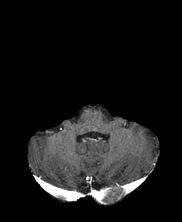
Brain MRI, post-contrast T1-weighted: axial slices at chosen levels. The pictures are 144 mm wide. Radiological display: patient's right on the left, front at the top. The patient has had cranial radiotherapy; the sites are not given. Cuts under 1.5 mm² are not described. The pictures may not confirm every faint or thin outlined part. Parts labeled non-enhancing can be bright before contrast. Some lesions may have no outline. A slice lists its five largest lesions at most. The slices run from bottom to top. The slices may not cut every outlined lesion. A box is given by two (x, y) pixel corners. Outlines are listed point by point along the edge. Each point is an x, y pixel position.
Slice 1: No metastasis is outlined at this level.
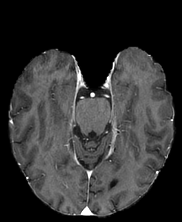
Slice 2: No metastasis recorded here.
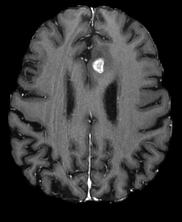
Slice 3: Metastasis in the left frontal lobe, 13 × 11 mm, outline (97, 58) (103, 58) (105, 60) (103, 73) (96, 73) (93, 69) (93, 62); metastatic lesion in the paramedian frontal region, 2 mm, box (98, 27)-(100, 29).
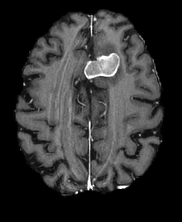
Slice 4: Lesion in the left frontal lobe, 32 × 22 mm, outline (110, 53) (117, 53) (120, 56) (120, 66) (117, 74) (114, 77) (98, 77) (90, 80) (86, 78) (84, 74) (86, 62) (94, 60) (96, 56) (106, 56).
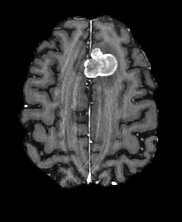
Slice 5: Metastatic lesion in the left frontal lobe, 29 × 25 mm, outline (95, 48) (100, 48) (104, 54) (112, 54) (118, 60) (118, 69) (112, 76) (95, 78) (85, 76) (85, 60) (91, 57) (91, 51).
The exam shows two outlined metastases, 9.1 mL in all. The largest by volume lies in the left frontal lobe and measures 32 × 22 mm.